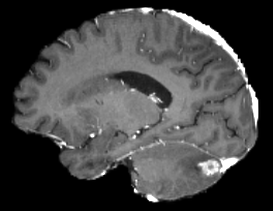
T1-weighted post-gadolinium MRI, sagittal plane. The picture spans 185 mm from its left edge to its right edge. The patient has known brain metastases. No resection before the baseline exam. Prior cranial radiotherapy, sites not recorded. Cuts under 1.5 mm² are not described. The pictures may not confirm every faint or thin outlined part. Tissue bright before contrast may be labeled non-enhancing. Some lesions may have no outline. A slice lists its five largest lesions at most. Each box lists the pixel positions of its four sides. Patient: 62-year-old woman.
In the right cerebellar hemisphere there is an enhancing lesion, 16 × 14 mm. Location in the picture: box left=197, top=158, right=220, bottom=177.